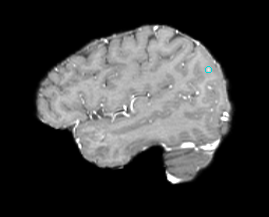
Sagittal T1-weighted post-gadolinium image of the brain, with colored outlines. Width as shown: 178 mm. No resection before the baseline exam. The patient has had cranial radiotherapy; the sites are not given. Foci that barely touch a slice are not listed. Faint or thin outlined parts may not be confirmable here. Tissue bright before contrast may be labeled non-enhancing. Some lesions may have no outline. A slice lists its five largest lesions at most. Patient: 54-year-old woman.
Cyan: tumor.
A lesion, 4 mm, lies in the right parietal lobe. It barely stands out from the surrounding brain here.